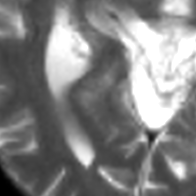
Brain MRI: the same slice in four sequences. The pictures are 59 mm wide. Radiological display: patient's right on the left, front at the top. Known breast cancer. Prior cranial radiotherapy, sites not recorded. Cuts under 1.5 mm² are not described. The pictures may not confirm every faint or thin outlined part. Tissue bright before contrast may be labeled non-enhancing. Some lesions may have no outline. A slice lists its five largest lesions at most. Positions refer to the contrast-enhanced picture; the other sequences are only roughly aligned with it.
T2-weighted image.
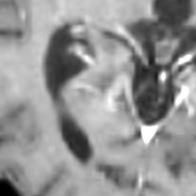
T1-weighted post-gadolinium image.
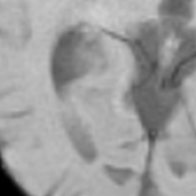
Pre-contrast T1-weighted image.
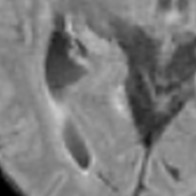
T2 FLAIR image.
- A ring-enhancing metastasis, 12 × 5 mm, lies in the right parieto-occipital region. It has a non-enhancing center. Edema of 9 × 3 mm is outlined next to it on this slice.